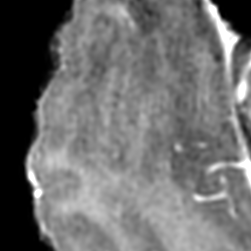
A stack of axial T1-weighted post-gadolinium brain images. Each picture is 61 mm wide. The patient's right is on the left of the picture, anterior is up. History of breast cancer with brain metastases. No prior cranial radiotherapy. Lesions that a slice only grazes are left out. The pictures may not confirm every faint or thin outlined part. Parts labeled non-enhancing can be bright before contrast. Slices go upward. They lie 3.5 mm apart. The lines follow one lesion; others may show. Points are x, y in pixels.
Slice 1: the lesion has no outline here.
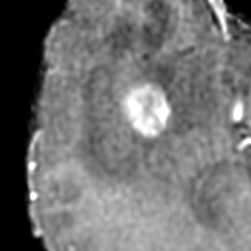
Slice 2: 14 × 12 mm, (147, 109).
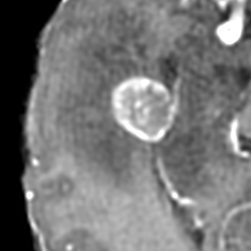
Slice 3: 18 × 16 mm, (144, 107).
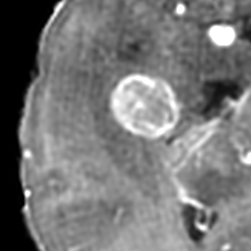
Slice 4: 18 × 17 mm, (145, 106).
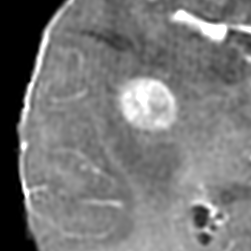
Slice 5: 15 × 13 mm, (148, 103).
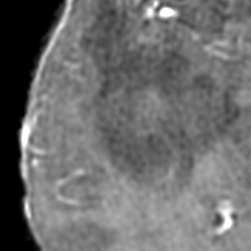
Slice 6: 6 × 4 mm, faint, (154, 101).
Findings: There is an enhancing metastasis in the right cerebral hemisphere. Overall size: 18 × 17 mm axially, 17 mm craniocaudally; volume 2.5 mL.